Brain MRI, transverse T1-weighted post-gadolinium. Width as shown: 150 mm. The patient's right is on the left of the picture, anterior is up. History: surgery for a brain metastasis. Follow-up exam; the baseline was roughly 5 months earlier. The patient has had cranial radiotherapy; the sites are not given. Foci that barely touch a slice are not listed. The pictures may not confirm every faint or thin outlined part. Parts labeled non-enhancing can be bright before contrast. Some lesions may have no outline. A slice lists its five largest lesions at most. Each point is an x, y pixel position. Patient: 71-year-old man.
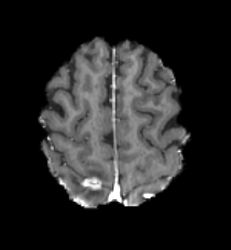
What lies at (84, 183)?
Enhancing tissue at the cavity margin over the right frontoparietal region measures 14 mm from end to end in two parts.